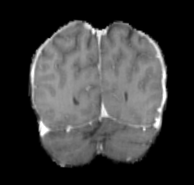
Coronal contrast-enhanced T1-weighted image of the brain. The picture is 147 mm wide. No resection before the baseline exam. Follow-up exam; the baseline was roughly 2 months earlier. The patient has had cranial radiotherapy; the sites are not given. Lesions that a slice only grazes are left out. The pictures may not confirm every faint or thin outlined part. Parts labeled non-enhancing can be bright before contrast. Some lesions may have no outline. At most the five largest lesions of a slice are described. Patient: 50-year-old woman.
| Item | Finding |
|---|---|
| Lesions on this slice | 2 |
| Lesion 1 | plaque-like enhancing deposit over the right parieto-occipital region, 64 mm from end to end in two parts |
| Lesion 2 | sheet-like enhancing lesion over the left cerebral hemisphere, 66 mm long and up to 4 mm thick |